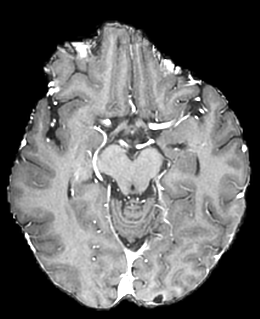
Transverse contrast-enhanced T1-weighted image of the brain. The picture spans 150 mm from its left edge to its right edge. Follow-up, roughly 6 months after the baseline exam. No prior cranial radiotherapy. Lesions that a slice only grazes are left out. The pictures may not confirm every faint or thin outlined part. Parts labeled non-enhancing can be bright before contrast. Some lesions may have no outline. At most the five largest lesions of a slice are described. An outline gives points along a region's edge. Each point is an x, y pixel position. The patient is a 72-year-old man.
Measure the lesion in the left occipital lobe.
About 8 × 6 mm.
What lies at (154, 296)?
An enhancing metastasis, 8 × 6 mm, lies in the left occipital lobe.
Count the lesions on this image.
One: 8 × 6 mm in the left occipital lobe.